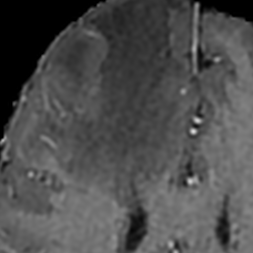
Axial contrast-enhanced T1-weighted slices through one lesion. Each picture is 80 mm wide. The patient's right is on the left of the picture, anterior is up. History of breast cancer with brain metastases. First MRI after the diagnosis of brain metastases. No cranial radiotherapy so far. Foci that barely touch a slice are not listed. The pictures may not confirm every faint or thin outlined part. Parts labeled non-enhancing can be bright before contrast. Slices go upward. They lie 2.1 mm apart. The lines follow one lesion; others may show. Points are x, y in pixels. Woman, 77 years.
Slice 1: the lesion has no outline here.
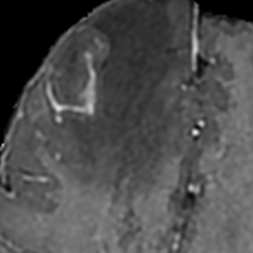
Slice 2: 10 × 6 mm, (88, 106).
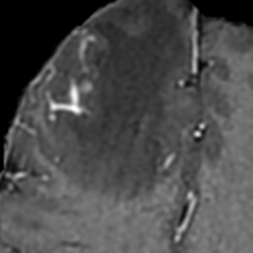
Slice 3: 13 × 10 mm, (77, 94).
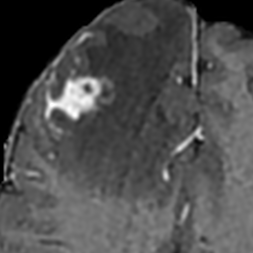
Slice 4: 18 × 13 mm, (79, 95).
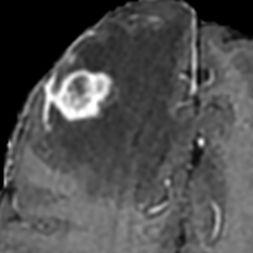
Slice 5: 20 × 17 mm, with a non-enhancing core, (81, 94).
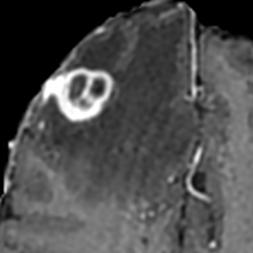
Slice 6: 20 × 18 mm, with a non-enhancing core, (80, 95).
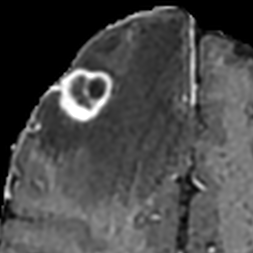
Slice 7: 19 × 17 mm, with a non-enhancing core, (83, 93).
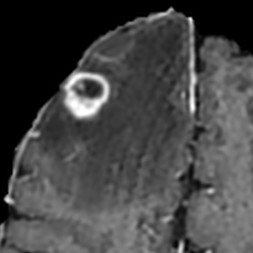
Slice 8: 17 × 16 mm, with a non-enhancing core, (84, 93).
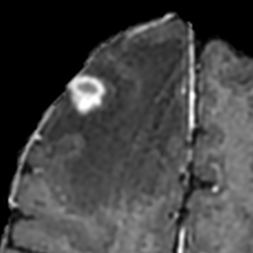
Slice 9: 13 × 13 mm, with a non-enhancing core, (87, 93).
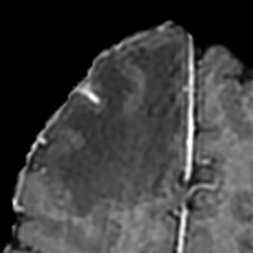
Slice 10: 7 × 3 mm, (90, 94).
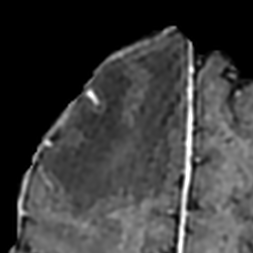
Slice 11: the lesion has no outline here.
There is an enhancing lesion in the right frontal lobe. It measures 20 × 18 mm in the axial plane and 19 mm in total height, with a volume of 2.8 mL. About 22% of the lesion does not enhance.